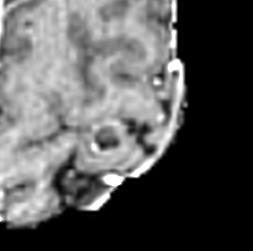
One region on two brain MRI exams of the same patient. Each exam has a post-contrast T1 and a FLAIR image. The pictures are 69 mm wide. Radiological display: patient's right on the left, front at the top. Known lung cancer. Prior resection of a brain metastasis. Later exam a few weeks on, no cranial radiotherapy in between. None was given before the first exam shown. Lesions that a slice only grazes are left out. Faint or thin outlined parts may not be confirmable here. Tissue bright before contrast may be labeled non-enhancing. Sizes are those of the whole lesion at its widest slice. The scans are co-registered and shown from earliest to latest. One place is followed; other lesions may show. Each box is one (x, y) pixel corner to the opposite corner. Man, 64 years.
First exam: 13 × 10 mm, 0.52 mL, faint, box (92, 118) to (126, 154).
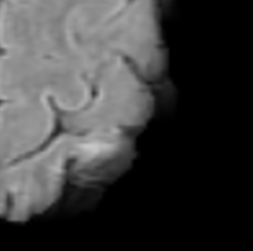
First exam, FLAIR: no edema outlined at this level.
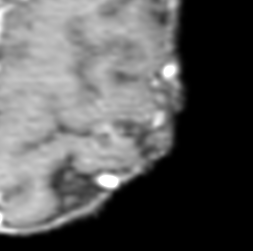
Second exam: 10 × 8 mm, 0.23 mL, faint, box (89, 125) to (121, 154).
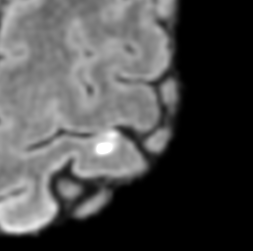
Second exam, FLAIR image.
{"lesion": "lesion in the left frontoparietal region", "second exam": "has shrunk from 13 to 10 mm"}